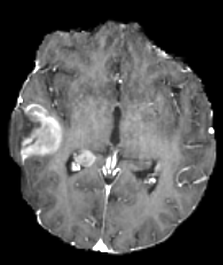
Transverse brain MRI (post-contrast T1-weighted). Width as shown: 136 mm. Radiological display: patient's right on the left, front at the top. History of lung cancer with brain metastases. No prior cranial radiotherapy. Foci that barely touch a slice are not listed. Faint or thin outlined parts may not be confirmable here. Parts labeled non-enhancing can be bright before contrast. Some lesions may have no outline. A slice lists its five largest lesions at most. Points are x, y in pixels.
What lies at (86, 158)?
There is an enhancing lesion in the right cerebral hemisphere, measuring 16 × 11 mm.
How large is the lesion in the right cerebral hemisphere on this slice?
About 16 × 11 mm.
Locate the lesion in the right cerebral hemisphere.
(86, 158).